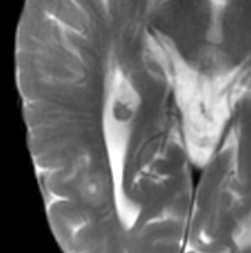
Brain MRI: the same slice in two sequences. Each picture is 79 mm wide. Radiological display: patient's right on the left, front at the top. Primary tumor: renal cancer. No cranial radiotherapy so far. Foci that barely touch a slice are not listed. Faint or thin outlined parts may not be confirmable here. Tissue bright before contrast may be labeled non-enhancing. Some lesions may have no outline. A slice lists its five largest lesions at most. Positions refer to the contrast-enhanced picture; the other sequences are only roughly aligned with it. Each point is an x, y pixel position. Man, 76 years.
T2-weighted image.
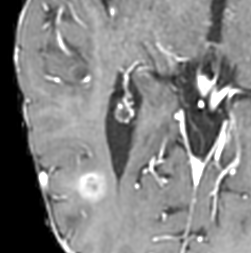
Contrast-enhanced T1-weighted image.
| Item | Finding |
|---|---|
| Lesion 1 | enhancing lesion in the right temporo-occipital region, 11 × 11 mm; (92, 186) |